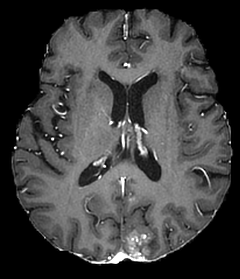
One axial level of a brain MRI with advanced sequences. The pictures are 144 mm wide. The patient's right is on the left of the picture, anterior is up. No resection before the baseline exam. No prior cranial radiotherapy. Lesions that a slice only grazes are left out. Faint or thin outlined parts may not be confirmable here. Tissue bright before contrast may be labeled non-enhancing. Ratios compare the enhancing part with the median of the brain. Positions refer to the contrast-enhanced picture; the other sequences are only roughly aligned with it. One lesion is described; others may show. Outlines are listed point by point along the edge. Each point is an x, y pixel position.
T1-weighted post-gadolinium image.
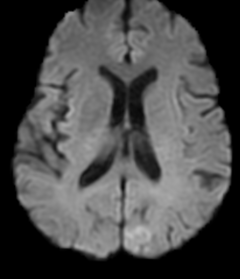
Diffusion-weighted image.
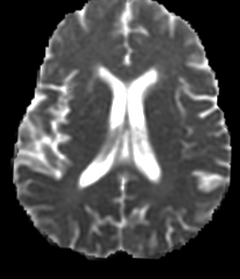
ADC map.
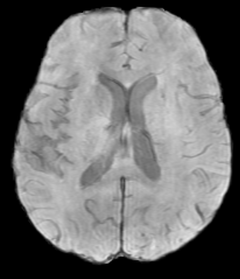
Susceptibility-weighted image.
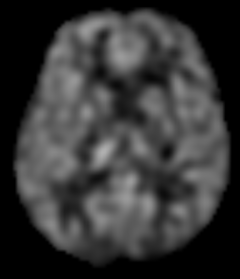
Arterial spin labeling perfusion image.
In the left parieto-occipital region there is an enhancing lesion, 23 × 20 mm. Location in the picture: outline (137, 224) (147, 227) (154, 233) (154, 239) (148, 244) (151, 252) (146, 261) (137, 261) (125, 251) (127, 231). The ADC of the enhancing part is about 0.9 times that of brain. There is no marked susceptibility signal loss in it. The ASL signal of the enhancing part is about 0.8 times that of brain.